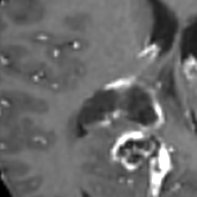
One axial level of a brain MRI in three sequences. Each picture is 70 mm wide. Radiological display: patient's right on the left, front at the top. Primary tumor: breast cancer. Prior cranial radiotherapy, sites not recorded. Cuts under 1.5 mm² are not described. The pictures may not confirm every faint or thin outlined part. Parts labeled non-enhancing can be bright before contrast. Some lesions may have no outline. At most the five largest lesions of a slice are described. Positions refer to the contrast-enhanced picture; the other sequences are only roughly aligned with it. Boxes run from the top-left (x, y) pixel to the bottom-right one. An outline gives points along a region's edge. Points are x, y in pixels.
Post-contrast T1-weighted image.
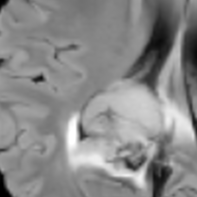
FLAIR image.
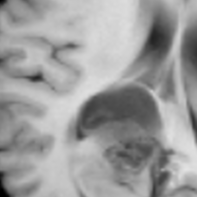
Unenhanced T1-weighted image.
{"cavity": "in the right cerebral hemisphere, 22 × 15 mm, edema 37 × 26 mm; parts at box (96, 86) to (155, 124) and box (119, 141) to (149, 163)", "lesion 1": "enhancing tissue at the cavity margin in the right cerebral hemisphere, 34 × 24 mm, within the edema around the cavity; outline 133,77 137,82 144,82 153,87 155,96 165,111 165,122 161,129 149,138 155,144 153,154 142,162 140,168 128,171 120,163 110,160 113,137 107,130 100,129 96,122 116,106 121,106 127,112 128,120 133,123 154,121 153,106 139,86 134,86 127,92 117,92, leaving out outline 129,141 149,142 148,149 135,150 139,152 140,158 133,163 128,162 128,156 132,151 130,149 120,156 120,149"}